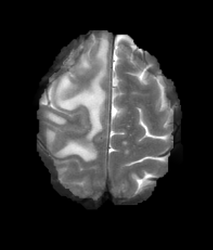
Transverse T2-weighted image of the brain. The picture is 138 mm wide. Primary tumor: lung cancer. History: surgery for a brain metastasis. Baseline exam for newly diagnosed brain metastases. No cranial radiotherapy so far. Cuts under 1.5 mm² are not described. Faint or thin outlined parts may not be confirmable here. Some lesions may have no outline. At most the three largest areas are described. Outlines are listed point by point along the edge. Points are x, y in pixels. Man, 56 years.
Edema of 85 × 42 mm is seen at this level, with no outlined lesion in it. Extent of the bright signal: outline 101,38 108,46 107,76 102,85 105,94 102,132 88,146 94,152 94,163 79,167 68,159 57,162 55,157 62,145 81,144 87,126 74,114 60,117 62,129 50,130 45,120 50,112 49,94, except outline 88,80 89,81 85,88 80,89 79,86. Edema of 4 mm is seen at this level, with no outlined lesion in it. Extent of the bright signal: outline 47,138 52,138 52,143 48,142.